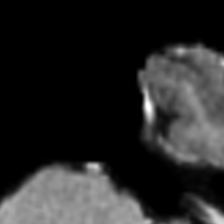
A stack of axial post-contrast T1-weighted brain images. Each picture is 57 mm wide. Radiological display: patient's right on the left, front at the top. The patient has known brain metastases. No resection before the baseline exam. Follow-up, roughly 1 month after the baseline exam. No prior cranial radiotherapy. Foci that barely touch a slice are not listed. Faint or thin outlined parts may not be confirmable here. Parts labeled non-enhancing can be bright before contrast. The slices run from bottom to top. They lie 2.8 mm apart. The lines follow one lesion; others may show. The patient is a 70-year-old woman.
Slice 1: the lesion has no outline here.
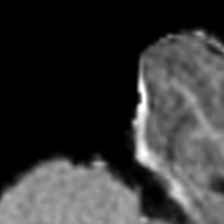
Slice 2: 21 mm long and up to 3 mm thick.
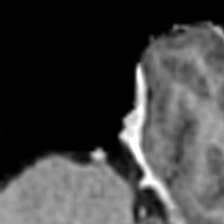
Slice 3: 23 mm long and up to 5 mm thick.
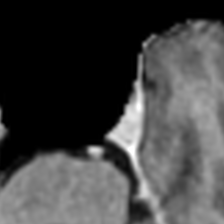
Slice 4: 21 mm long and up to 7 mm thick.
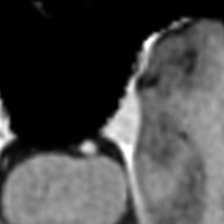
Slice 5: 20 mm long and up to 8 mm thick.
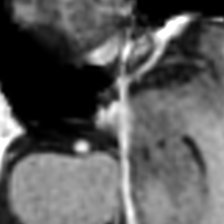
Slice 6: 18 mm long and up to 6 mm thick.
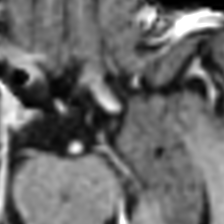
Slice 7: the lesion has no outline here.
The images show a thin, surface-based enhancing metastasis over the left temporal region. It extends over 23 mm in the axial plane and 15 mm in height; volume 1.0 mL.